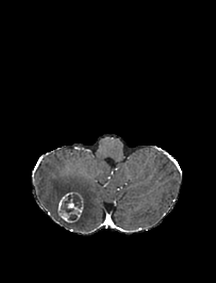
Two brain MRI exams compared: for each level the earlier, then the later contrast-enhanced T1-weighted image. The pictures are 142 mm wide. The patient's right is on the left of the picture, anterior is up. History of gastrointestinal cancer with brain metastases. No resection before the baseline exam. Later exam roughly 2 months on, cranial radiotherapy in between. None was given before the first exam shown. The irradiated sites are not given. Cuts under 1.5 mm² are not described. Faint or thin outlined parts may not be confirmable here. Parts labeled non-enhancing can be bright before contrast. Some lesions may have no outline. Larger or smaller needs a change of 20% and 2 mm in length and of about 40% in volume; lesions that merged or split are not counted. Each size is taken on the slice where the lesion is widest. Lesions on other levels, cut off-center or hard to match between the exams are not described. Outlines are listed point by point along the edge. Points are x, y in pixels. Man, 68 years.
Level 1, earlier: lesion in the right cerebellar hemisphere, 22 mm, outline 77,191 83,196 83,213 81,219 67,223 60,218 57,206 63,195.
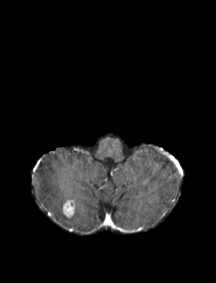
Level 1, later: the lesion in the right cerebellar hemisphere is smaller: 13 mm, previously 22 mm (volume 3.1 to 0.54 mL), outline 66,200 76,201 76,210 71,218 67,218 62,213 62,207.
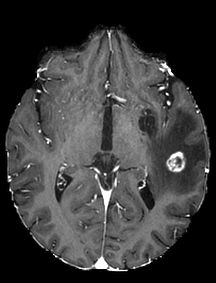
Level 2, earlier: lesion in the left temporal lobe, 17 mm, outline 175,152 182,152 185,157 185,168 179,172 170,171 166,166 168,157.
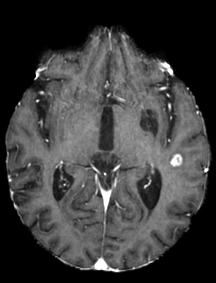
Level 2, later: the lesion in the left temporal lobe has shrunk from 17 to 11 mm (volume 1.5 to 0.34 mL), outline 174,153 180,153 183,156 183,163 178,168 172,168 170,165 172,154.
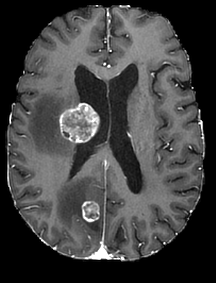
Level 3, earlier: lesion in the right parietal lobe, 17 mm, outline 86,200 94,200 100,205 99,219 94,223 88,223 82,218 81,206.
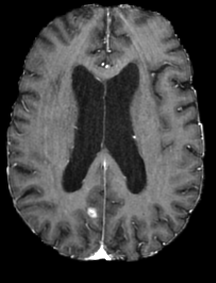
Level 3, later: the lesion in the right parietal lobe has shrunk from 17 to 9 mm (volume 1.7 to 0.24 mL), outline 88,206 97,209 97,219 86,216.
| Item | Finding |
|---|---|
| Changes | three smaller |